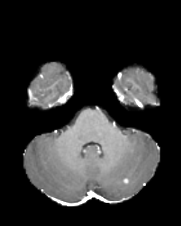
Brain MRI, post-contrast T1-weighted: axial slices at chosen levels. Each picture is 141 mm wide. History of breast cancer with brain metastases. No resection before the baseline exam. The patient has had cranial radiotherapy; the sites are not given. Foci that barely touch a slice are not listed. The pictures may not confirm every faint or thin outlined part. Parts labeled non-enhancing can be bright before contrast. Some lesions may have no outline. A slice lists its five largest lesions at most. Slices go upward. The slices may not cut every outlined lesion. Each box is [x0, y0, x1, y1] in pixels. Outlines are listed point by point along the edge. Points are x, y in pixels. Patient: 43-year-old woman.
Slice 1: Enhancing metastasis in the left cerebellar hemisphere, 6 × 6 mm.
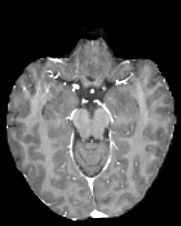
Slice 2: No lesion marked on this slice.
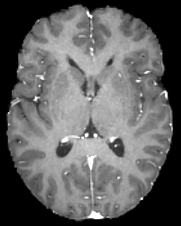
Slice 3: No metastasis is outlined at this level.
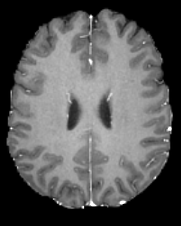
Slice 4: No metastasis recorded here.
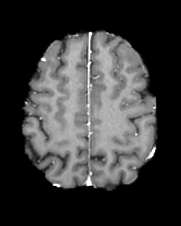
Slice 5: No metastasis is outlined at this level.
Findings: One metastasis of 6 × 6 mm (0.08 mL) lies in the left cerebellar hemisphere.